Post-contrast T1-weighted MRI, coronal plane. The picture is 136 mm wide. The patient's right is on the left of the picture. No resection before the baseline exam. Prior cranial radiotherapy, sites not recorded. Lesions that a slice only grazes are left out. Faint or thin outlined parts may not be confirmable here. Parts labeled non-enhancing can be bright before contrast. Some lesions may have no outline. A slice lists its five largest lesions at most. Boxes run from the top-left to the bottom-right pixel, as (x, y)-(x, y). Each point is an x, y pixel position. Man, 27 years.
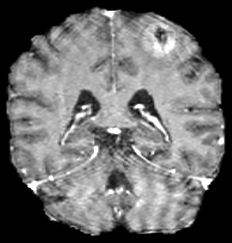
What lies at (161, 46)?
A lesion in the left frontoparietal region measures 26 × 22 mm. It has a part labeled non-enhancing.
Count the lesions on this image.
One: 26 × 22 mm in the left frontoparietal region.